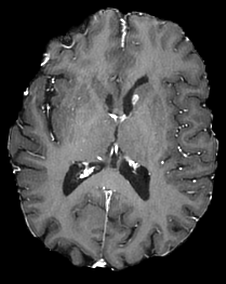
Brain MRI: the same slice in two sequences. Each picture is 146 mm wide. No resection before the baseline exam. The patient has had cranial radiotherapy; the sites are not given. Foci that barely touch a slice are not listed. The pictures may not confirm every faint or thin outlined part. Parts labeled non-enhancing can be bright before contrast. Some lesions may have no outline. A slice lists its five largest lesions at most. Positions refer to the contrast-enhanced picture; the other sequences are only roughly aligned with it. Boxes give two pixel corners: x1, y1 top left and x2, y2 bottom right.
Contrast-enhanced T1-weighted image.
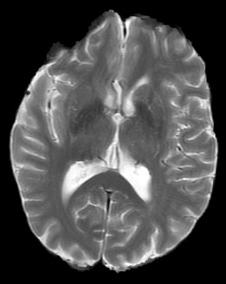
T2-weighted image.
- In the left deep gray matter there is an enhancing lesion, 8 × 5 mm. Location in the picture: box x1=132 y1=94 x2=140 y2=106.